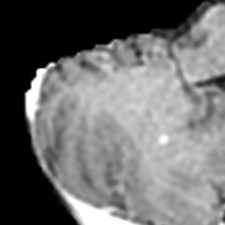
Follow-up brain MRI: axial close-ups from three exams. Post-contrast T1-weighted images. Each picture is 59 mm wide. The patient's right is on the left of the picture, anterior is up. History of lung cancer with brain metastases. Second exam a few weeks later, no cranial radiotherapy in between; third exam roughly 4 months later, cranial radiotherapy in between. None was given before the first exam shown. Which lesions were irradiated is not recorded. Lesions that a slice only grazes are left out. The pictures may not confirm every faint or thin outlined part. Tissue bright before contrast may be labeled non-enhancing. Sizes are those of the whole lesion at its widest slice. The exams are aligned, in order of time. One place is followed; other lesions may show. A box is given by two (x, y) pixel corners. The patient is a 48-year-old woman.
First exam: 4 mm, 0.04 mL, box (159, 133)-(170, 146).
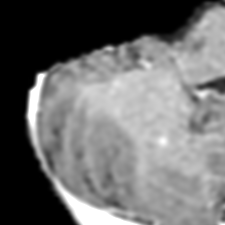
Second exam: 4 mm, 0.03 mL, box (157, 135)-(170, 149).
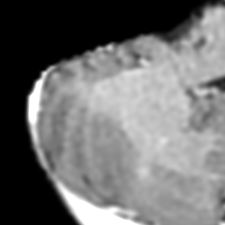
Third exam: 2 mm, 0.005 mL, faint, box (162, 135)-(169, 143).
The images follow a metastasis in the right cerebellar hemisphere. On the second exam, it measures 4 mm, previously 4 mm (volume 0.04 to 0.03 mL). On the third exam, it measures 2 mm, previously 4 mm (volume 0.03 to 0.005 mL).